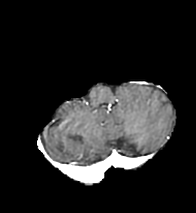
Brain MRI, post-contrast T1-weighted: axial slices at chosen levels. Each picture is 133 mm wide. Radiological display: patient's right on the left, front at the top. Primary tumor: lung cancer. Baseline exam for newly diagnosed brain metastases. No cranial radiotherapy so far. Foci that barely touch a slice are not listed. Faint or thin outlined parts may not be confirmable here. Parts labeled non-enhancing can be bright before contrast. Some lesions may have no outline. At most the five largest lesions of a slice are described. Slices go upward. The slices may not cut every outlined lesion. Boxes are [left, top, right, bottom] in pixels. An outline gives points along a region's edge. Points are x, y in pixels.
Slice 1: No metastasis recorded here.
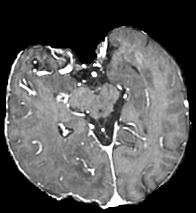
Slice 2: Surgical cavity in the right parieto-occipital region, 10 × 6 mm.
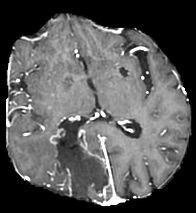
Slice 3: Enhancing tissue at the cavity margin in the right frontoparietal region, 12 mm long and up to 3 mm thick; enhancing tissue at the cavity margin in the right cerebral hemisphere, 12 mm long and up to 3 mm thick; surgical cavity in the right parieto-occipital region, 54 × 33 mm.
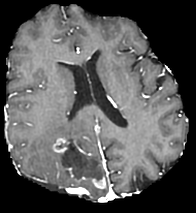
Slice 4: Enhancement along the surgical cavity in the right frontoparietal region, 47 × 15 mm in two parts; enhancing tissue at the cavity margin in the right cerebral hemisphere, 3 mm; surgical cavity in the right parieto-occipital region, 39 × 21 mm.
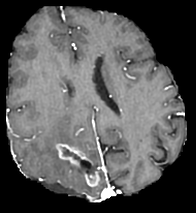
Slice 5: Enhancing tissue at the cavity margin in the right frontoparietal region, 40 × 16 mm in two parts; surgical cavity in the right parieto-occipital region, 28 × 12 mm.
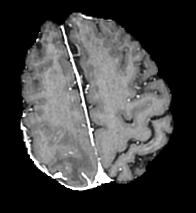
Slice 6: No lesion marked on this slice.
- Surgical cavity in the right parieto-occipital region, 54 × 33 mm, with 4.5 mL of enhancing tissue at its margin.